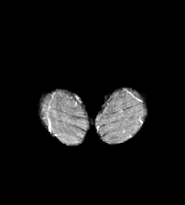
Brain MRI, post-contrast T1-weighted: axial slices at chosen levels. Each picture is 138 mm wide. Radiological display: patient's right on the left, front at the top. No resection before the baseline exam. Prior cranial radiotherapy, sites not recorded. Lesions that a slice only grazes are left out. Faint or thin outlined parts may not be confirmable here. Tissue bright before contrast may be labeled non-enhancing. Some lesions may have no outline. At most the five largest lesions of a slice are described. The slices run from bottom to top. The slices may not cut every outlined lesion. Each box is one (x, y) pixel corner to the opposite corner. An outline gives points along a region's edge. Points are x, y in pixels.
Slice 1: Faint lesion in the left cerebellar hemisphere, 4 mm, box (122, 129) to (126, 134).
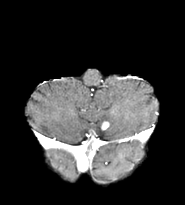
Slice 2: Enhancing lesion in the left medial cerebellum, 9 × 6 mm, outline 104,119 111,122 107,132 100,130.
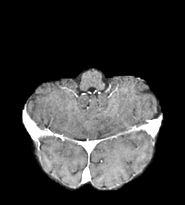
Slice 3: No metastasis recorded here.
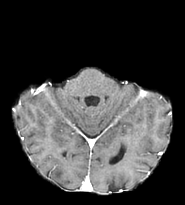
Slice 4: No metastasis is outlined at this level.
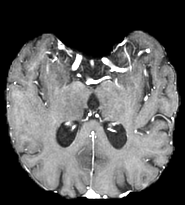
Slice 5: No lesion marked on this slice.
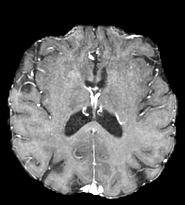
Slice 6: No lesion marked on this slice.
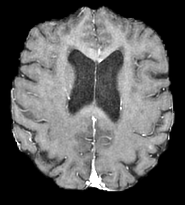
Slice 7: Enhancing metastasis in the left parietal lobe, 4 mm, box (149, 145) to (153, 150).
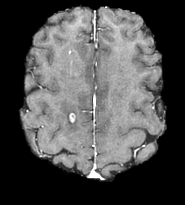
Slice 8: Metastasis in the right frontal lobe, 8 × 6 mm, outline 71,112 76,114 76,121 74,123 69,121 69,114.
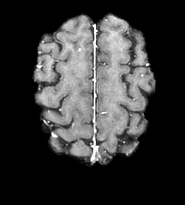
Slice 9: No lesion marked on this slice.
The exam shows four outlined metastases, 0.56 mL in all. The largest by volume lies in the left medial cerebellum and measures 9 × 6 mm. Two lie above the tentorium and two below it.